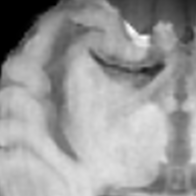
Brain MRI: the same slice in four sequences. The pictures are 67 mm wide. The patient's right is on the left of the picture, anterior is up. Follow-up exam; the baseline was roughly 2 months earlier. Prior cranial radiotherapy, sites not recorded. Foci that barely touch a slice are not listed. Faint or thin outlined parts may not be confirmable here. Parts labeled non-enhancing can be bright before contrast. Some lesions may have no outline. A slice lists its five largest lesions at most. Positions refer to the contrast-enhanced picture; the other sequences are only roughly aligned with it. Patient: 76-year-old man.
Pre-contrast T1-weighted image.
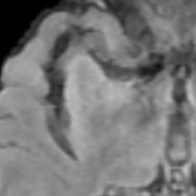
FLAIR image.
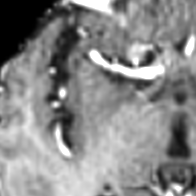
Post-contrast T1-weighted image.
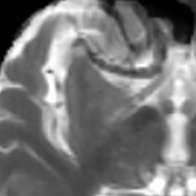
T2-weighted image.
Findings: There is a metastasis in the right cerebral hemisphere, measuring 10 × 8 mm. There is no edema around it at this level.
Impression: Enhancing metastasis in the right cerebral hemisphere.